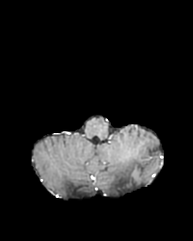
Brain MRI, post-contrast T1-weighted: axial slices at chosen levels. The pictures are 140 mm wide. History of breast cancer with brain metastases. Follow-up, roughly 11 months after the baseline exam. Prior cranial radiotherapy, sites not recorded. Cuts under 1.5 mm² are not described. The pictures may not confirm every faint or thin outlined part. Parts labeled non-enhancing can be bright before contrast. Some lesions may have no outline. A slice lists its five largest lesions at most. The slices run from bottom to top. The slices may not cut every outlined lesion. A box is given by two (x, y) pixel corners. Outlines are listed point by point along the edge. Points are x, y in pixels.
Slice 1: Surgical cavity in the right posterior fossa, 23 × 15 mm; outline (71, 183) (81, 183) (90, 188) (94, 191) (94, 197) (89, 201) (75, 202) (66, 200) (64, 198) (64, 193) (67, 186); surgical cavity in the left cerebellar hemisphere, 24 × 12 mm; parts at outline (134, 183) (141, 183) (143, 185) (143, 189) (139, 194) (137, 194) (133, 197) (130, 197) (127, 199) (117, 199) (112, 196) (111, 194) (111, 191) (118, 184) (124, 184) (128, 187) (129, 185) and outline (139, 165) (141, 165) (141, 167) (143, 168) (143, 172) (141, 172) (141, 169) (140, 168) (138, 168).
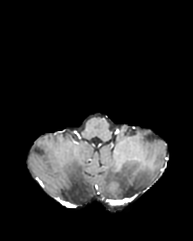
Slice 2: Surgical cavity in the right posterior fossa, 29 × 20 mm; outline (72, 179) (94, 185) (100, 195) (96, 203) (75, 206) (63, 201) (61, 190); surgical cavity in the left cerebellar hemisphere, 15 × 14 mm; outline (123, 180) (128, 180) (131, 185) (140, 189) (135, 197) (129, 199) (122, 199) (120, 197).
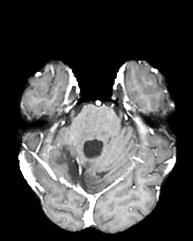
Slice 3: Enhancement along the surgical cavity in the right cerebellar hemisphere, 7 × 4 mm in two parts, parts at outline (76, 156) (79, 159) (78, 163) (76, 161) and outline (81, 161) (83, 161) (83, 163) (81, 163); surgical cavity in the right posterior fossa, 42 × 16 mm; outline (63, 146) (70, 151) (71, 155) (74, 158) (76, 158) (73, 161) (74, 162) (75, 160) (78, 162) (81, 161) (83, 163) (86, 169) (86, 175) (95, 184) (96, 194) (94, 196) (88, 197) (80, 189) (71, 187) (70, 184) (71, 177) (68, 174) (67, 164) (65, 162) (66, 157) (63, 152).
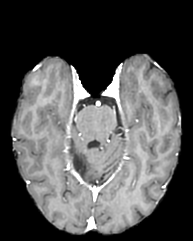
Slice 4: Surgical cavity in the right posterior fossa, 32 × 12 mm; outline (71, 139) (74, 142) (74, 149) (75, 150) (76, 149) (75, 152) (81, 158) (83, 158) (86, 163) (86, 176) (84, 182) (75, 173) (73, 164) (68, 160) (69, 157) (67, 155) (68, 152) (67, 149) (71, 146).
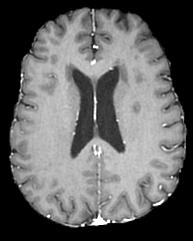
Slice 5: No lesion marked on this slice.
- Surgical cavity in the right posterior fossa, 43 × 16 mm, with 0.11 mL of enhancing tissue at its margin.
- Surgical cavity in the left cerebellar hemisphere, 30 × 16 mm, with no outlined tumor touching it.